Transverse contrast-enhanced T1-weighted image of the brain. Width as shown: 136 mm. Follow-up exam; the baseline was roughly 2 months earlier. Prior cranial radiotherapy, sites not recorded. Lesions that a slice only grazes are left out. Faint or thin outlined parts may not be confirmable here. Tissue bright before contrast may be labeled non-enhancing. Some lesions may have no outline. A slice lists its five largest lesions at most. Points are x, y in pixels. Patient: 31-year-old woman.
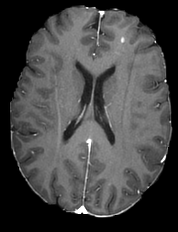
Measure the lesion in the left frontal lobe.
About 5 mm.
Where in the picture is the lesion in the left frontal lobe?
(122, 39).